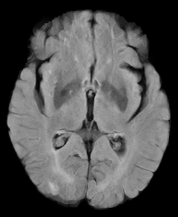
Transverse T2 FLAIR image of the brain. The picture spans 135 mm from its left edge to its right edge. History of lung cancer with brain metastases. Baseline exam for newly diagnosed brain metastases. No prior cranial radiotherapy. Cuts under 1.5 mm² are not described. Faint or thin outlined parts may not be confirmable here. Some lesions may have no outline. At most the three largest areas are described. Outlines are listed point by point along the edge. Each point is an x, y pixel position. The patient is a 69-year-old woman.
An area of bright signal 10 × 8 mm across, in keeping with edema, touches no outlined lesion on this slice. Extent of the bright signal: outline 50,182 54,182 59,186 59,192 57,194 53,194 50,192 48,184.